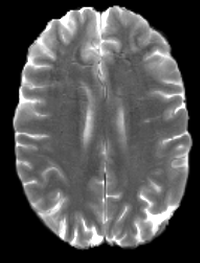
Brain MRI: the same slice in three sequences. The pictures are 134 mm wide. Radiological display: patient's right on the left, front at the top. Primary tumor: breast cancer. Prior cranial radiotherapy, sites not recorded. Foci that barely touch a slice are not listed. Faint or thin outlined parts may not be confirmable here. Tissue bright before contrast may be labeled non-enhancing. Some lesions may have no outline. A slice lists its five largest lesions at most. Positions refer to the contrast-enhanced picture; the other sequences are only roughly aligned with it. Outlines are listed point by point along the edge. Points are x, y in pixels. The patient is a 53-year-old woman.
T2-weighted image.
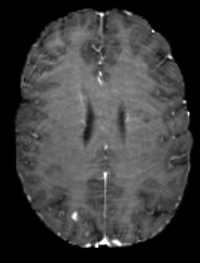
T1-weighted post-gadolinium image.
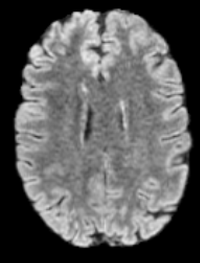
T2 FLAIR image.
- An enhancing metastasis in the right parieto-occipital region measures 9 × 5 mm. In the picture: outline 74,209 79,212 77,223 70,219.